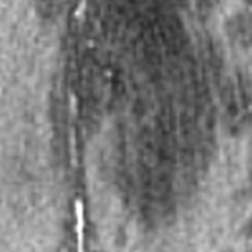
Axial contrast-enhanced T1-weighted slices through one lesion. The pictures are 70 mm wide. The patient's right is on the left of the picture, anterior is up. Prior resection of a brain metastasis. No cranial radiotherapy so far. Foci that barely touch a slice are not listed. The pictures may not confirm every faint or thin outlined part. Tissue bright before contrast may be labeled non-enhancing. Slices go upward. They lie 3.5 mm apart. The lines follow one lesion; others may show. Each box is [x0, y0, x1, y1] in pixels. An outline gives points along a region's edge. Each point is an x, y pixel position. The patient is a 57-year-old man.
Slice 1: the lesion has no outline here.
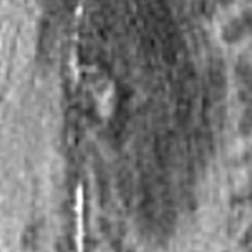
Slice 2: 10 × 4 mm, faint, outline 85,65 88,97 84,100 78,97 83,90 75,81 75,69.
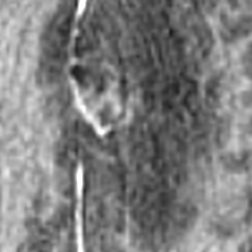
Slice 3: 21 × 17 mm in four parts, largest parts at outline 72,80 76,80 78,85 85,90 95,89 86,100 88,122 78,115 75,101 70,97 and outline 98,55 108,58 108,62 102,63 100,59 97,57 and outline 129,91 136,93 134,117 129,121 128,126 122,126 121,120 126,116 126,99.
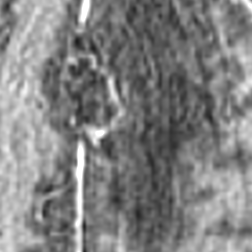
Slice 4: 26 × 14 mm in three parts, parts at outline 84,50 92,50 98,62 113,68 114,71 129,84 128,107 126,101 121,97 121,91 118,88 114,88 113,82 109,76 103,75 98,68 93,67 93,60 91,58 83,57 and outline 84,124 88,125 88,132 86,132 and outline 88,139 102,139 103,143 94,144 90,141 87,141.
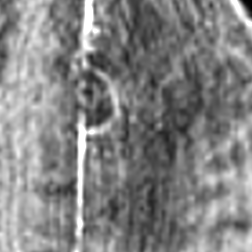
Slice 5: 18 × 10 mm in two parts, parts at outline 108,76 119,83 119,121 111,126 110,131 87,134 89,126 99,123 111,110 113,85 and outline 94,68 101,69 101,72 96,75 95,79 90,75.
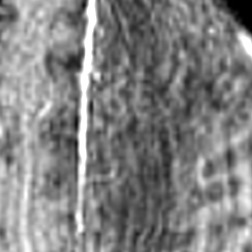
Slice 6: 3 mm, box [95, 116, 101, 126].
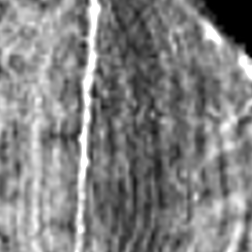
Slice 7: the lesion has no outline here.
- The images show enhancement along the surgical cavity near the midline.
- It extends over 26 mm in the axial plane and 17 mm in height; volume 0.68 mL.